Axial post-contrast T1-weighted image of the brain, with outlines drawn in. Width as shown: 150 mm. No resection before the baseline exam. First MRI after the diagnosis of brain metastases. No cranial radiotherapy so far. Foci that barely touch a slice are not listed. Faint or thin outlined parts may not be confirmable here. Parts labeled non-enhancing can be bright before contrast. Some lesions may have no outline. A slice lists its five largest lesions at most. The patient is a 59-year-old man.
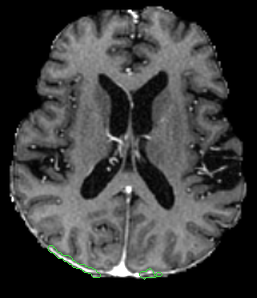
Green: tumor.
Over the right frontoparietal region there is a plaque-like enhancing deposit, 35 mm long and up to 4 mm thick. A plaque-like enhancing deposit, 13 mm from end to end in two parts, lies over the left parieto-occipital region. It is faint on this slice.